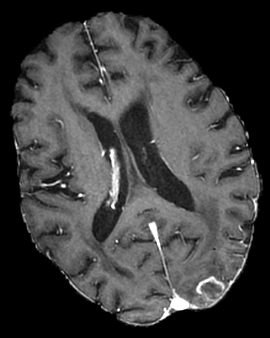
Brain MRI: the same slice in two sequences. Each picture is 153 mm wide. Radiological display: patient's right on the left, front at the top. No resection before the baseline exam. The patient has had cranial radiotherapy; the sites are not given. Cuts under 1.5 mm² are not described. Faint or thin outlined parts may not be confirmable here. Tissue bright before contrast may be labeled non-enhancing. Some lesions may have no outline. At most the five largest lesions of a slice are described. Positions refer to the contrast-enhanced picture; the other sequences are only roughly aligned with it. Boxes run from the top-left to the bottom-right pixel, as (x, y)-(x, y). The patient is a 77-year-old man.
Contrast-enhanced T1-weighted image.
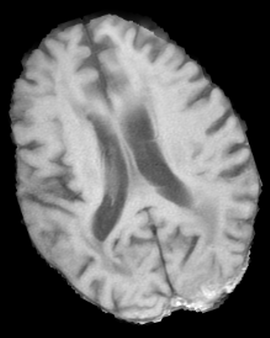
Pre-contrast T1-weighted image.
A ring-enhancing lesion, 18 × 16 mm, lies in the left occipital lobe. It is ring-enhancing. In the picture: box (195, 276)-(226, 303).